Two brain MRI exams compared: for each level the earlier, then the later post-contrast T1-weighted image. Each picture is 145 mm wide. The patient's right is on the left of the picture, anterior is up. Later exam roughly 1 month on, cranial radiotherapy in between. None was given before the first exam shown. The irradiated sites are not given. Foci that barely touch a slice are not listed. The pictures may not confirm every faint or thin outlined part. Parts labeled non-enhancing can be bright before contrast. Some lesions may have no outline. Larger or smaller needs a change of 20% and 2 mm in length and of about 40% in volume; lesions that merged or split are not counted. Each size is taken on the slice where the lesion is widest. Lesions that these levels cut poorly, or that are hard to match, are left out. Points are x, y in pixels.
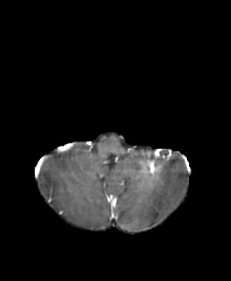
Level 1, earlier: lesion in the left cerebellar hemisphere, 14 mm, (165, 153).
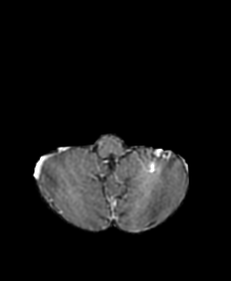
Level 1, later: the lesion in the left cerebellar hemisphere measures 12 mm against 14 mm before (volume 0.50 to 0.38 mL), (159, 153).
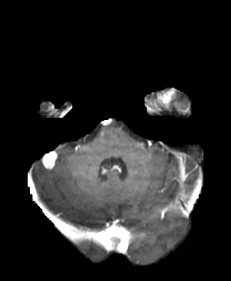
Level 2, earlier: lesion in the right cerebellar hemisphere, 12 mm, (49, 159).
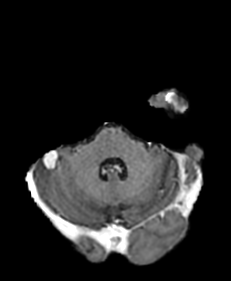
Level 2, later: the lesion in the right cerebellar hemisphere is about the same size (12 and 13 mm), (50, 158).
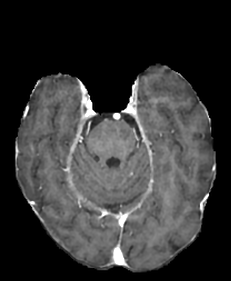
Level 3, earlier: lesion in the left medial cerebellum, 3 mm, (131, 173).
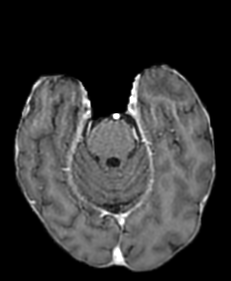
Level 3, later: the lesion in the left medial cerebellum has no outline now; it measured 3 mm.
Among the lesions described: one stable and one no longer outlined.